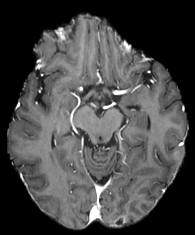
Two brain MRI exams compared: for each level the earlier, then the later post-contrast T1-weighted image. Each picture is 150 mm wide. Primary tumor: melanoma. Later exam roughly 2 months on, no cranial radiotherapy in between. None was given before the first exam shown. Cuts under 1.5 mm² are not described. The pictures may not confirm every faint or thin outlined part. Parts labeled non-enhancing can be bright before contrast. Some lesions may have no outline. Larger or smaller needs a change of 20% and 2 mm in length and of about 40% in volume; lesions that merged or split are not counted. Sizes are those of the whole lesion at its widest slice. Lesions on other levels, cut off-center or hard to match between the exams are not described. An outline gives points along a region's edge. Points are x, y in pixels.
Level 1, earlier: lesion in the left occipital lobe, 12 mm, (122, 216).
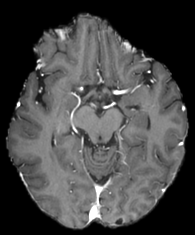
Level 1, later: the lesion in the left occipital lobe has a volume of 0.10 mL, previously 0.24 mL, outline (120, 215) (122, 215) (125, 219) (124, 219) (125, 220) (125, 223) (123, 223) (123, 220) (121, 218) (115, 221) (115, 218) (116, 217) (119, 217).
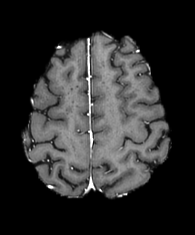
Level 2, earlier: lesion in the paramedian frontoparietal region, 10 mm, outline (91, 134) (92, 137) (93, 138) (93, 142) (92, 143) (93, 144) (91, 144).
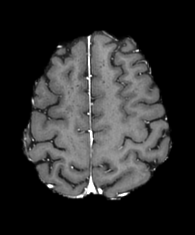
Level 2, later: the lesion in the paramedian frontoparietal region measures 10 mm against 10 mm before (volume 0.10 to 0.07 mL), outline (91, 131) (93, 131) (93, 143) (91, 144).
Outlined metastases on the whole exam: two earlier, three now. Their volume is 0.17 mL, previously 0.34 mL.